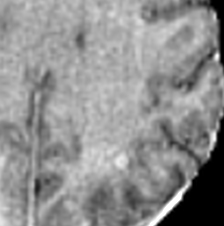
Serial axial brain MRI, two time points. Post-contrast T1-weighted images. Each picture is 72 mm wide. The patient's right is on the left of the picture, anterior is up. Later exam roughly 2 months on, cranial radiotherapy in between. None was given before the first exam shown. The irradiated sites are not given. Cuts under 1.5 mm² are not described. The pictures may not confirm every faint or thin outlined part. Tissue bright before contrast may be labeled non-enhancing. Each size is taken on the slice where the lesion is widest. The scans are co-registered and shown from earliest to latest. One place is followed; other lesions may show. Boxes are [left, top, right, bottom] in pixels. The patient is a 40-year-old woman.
First exam: 5 × 5 mm, 0.04 mL, box [113, 155, 127, 169].
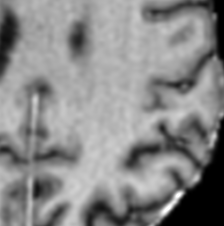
Second exam: no lesion outlined at this place.
- A metastasis in the left parietal lobe is followed.
- On the second exam, it is not outlined any more (5 mm before).